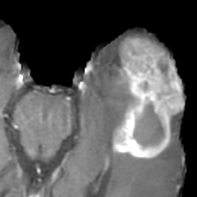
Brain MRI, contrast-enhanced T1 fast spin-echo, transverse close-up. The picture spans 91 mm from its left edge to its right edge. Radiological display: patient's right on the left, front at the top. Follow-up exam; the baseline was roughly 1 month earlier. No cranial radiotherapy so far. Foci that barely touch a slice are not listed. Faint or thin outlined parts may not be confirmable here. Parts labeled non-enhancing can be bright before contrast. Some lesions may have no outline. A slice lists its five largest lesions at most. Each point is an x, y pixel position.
- Postoperative cavity in the left temporal lobe, 20 × 13 mm. Position: (154, 86).
- Outlined tumor tissue touching the cavity, 58 × 35 mm, lies in the left cerebral hemisphere. It has a part labeled non-enhancing. In the picture: (139, 130).